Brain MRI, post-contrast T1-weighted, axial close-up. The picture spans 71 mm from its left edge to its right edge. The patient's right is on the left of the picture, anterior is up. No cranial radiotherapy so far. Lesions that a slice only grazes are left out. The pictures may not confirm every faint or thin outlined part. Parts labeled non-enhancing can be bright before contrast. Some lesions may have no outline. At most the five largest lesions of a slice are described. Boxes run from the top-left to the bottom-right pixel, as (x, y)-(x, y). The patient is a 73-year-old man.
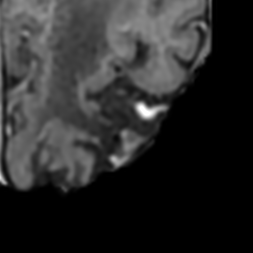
Findings: There is an enhancing lesion in the left parietal lobe, measuring 8 × 5 mm. Position: box (134, 102)-(164, 119).
Impression: Metastatic lesion in the left parietal lobe.